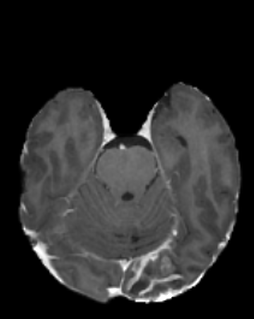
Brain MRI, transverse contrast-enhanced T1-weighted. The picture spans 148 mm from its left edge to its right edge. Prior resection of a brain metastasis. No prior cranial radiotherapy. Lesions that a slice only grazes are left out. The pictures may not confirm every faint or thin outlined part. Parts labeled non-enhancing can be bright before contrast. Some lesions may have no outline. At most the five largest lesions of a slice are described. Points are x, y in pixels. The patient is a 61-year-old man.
{"cavity": "near the tentorium on the left, 33 × 29 mm; (161, 279)", "lesion 1": "enhancement along the surgical cavity near the tentorium on the left, 28 × 14 mm in two parts; parts at (127, 287) and (137, 265)", "lesion 2": "enhancing tissue at the cavity margin on the left, 10 mm long and up to 3 mm thick; (166, 295)"}